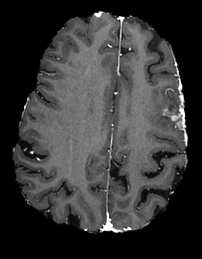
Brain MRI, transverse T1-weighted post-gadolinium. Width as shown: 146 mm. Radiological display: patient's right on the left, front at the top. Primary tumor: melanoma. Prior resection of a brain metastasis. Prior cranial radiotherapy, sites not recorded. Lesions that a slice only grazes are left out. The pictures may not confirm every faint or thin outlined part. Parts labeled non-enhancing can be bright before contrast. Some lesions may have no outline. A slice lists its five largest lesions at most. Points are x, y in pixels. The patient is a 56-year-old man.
{"lesion 1": "metastasis at the surface of the right frontal region, 6 × 4 mm; (98, 14)", "lesion 2": "enhancement along the surgical cavity in the left frontal lobe, 20 mm long and up to 6 mm thick; (173, 117)"}